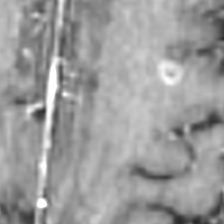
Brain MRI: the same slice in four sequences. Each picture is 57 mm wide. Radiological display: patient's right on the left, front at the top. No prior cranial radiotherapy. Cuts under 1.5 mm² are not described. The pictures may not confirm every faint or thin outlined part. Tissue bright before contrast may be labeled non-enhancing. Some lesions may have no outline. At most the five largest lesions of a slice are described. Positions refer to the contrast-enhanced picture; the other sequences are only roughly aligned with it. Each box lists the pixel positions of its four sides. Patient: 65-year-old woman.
T1-weighted post-gadolinium image.
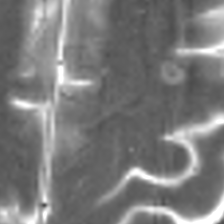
T2-weighted image.
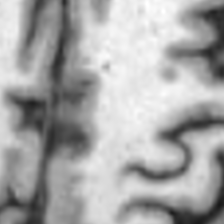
Pre-contrast T1-weighted image.
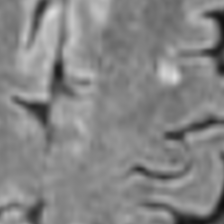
FLAIR image.
There is a metastasis in the left frontal lobe, measuring 8 × 6 mm. Location in the picture: box left=156, top=60, right=182, bottom=85.